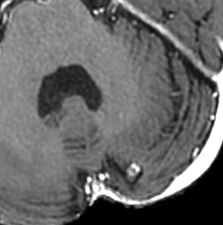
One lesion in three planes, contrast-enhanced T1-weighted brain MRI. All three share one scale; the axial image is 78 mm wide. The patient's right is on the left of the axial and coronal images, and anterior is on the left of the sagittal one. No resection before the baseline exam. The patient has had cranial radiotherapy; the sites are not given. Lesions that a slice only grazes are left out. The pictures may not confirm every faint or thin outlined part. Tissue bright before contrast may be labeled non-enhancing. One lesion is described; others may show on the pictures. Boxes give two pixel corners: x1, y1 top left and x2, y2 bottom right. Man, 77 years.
Axial: 6 × 4 mm, box x1=126 y1=162 x2=140 y2=176.
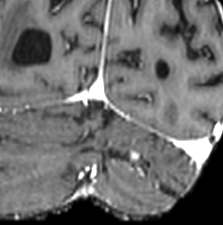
Coronal: 13 × 4 mm in two parts, parts at box x1=129 y1=150 x2=141 y2=163 and box x1=137 y1=164 x2=145 y2=186.
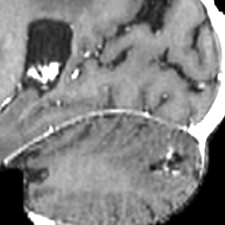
Sagittal: 12 × 6 mm in three parts, parts at box x1=160 y1=159 x2=168 y2=179 and box x1=166 y1=148 x2=174 y2=161 and box x1=172 y1=171 x2=178 y2=181.
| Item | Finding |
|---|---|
| Lesion | enhancing lesion in the left cerebellar hemisphere |
| Size | 8 × 4 mm axial, 13 mm high, 0.14 mL |